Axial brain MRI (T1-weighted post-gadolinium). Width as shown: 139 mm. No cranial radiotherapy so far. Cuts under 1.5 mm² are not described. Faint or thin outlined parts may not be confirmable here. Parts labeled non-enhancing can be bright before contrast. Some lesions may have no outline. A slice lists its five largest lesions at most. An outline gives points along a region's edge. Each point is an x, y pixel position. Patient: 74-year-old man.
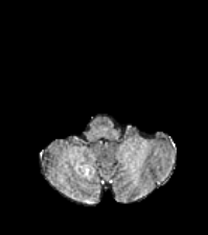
- An enhancing metastasis, 15 × 11 mm, lies in the right cerebellar hemisphere. In the picture: outline 77,164 91,164 96,169 96,174 93,176 91,180 86,180 85,178 81,177 75,172 75,167.